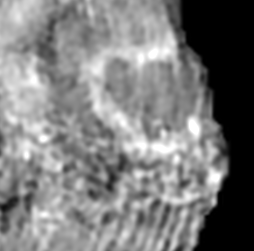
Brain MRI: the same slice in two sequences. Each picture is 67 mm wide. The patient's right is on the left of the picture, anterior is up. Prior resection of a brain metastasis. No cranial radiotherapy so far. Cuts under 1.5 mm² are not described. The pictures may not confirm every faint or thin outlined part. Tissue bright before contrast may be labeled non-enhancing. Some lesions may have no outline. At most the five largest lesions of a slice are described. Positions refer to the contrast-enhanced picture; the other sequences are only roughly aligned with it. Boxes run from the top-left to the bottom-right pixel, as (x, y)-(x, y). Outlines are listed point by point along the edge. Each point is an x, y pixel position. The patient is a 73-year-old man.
Contrast-enhanced T1-weighted image.
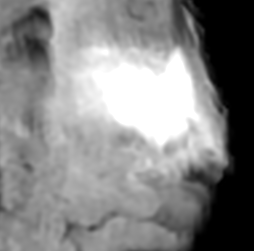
T2 FLAIR image.
There is a surgical cavity in the left frontal lobe, 28 × 21 mm on this slice. T2/FLAIR-bright signal of 58 × 32 mm, edema or treatment change, borders it. Position: box (101, 55)-(194, 141). There is enhancement along the surgical cavity in the left frontal lobe, measuring 40 mm long and up to 8 mm thick. The bright signal around the cavity reaches it. Position: outline (169, 39) (178, 44) (178, 56) (170, 61) (149, 63) (138, 69) (118, 55) (111, 58) (106, 65) (102, 87) (106, 99) (123, 111) (148, 140) (180, 135) (189, 119) (204, 122) (202, 138) (195, 144) (198, 157) (190, 167) (174, 169) (164, 159) (147, 162) (124, 153) (116, 144) (116, 135) (95, 118) (82, 81) (82, 59) (97, 54) (104, 47) (146, 47).